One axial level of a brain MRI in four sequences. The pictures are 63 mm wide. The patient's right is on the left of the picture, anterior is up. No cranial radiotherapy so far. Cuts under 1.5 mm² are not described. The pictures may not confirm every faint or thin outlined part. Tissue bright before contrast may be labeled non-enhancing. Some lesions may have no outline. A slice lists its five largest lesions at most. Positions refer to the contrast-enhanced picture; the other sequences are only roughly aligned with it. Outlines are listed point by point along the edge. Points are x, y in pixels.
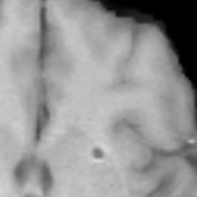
Unenhanced T1-weighted image.
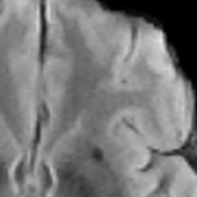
FLAIR image.
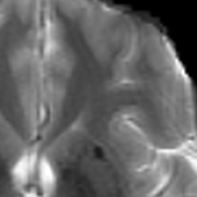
T2-weighted image.
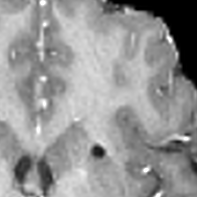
T1-weighted post-gadolinium image.
Findings: There is a poorly enhancing lesion in the left deep gray matter, measuring 6 × 2 mm. No surrounding edema is seen on this slice. In the picture: outline (100, 140) (109, 147) (111, 154) (110, 156) (105, 155) (105, 151) (97, 141).
Impression: Faint lesion in the left deep gray matter.